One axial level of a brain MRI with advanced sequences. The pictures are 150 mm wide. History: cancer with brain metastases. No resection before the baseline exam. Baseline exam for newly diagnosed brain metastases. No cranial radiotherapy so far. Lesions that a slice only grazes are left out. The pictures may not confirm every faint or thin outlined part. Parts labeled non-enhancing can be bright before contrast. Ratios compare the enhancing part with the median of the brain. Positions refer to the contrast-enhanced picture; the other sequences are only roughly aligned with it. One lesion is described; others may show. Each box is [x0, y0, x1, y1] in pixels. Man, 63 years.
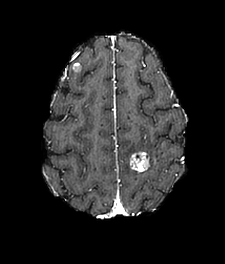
Post-contrast T1-weighted image.
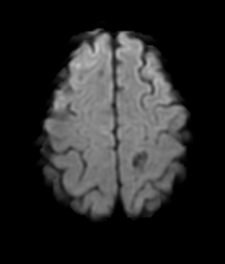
Diffusion-weighted image.
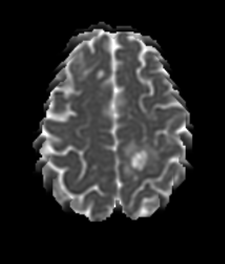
ADC map.
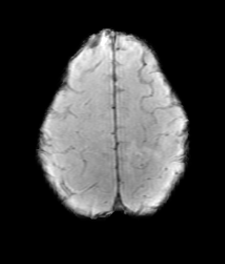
Susceptibility-weighted image.
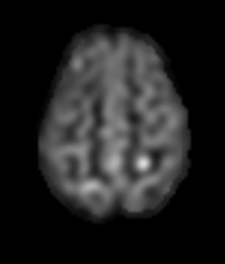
ASL perfusion image.
- A metastatic lesion in the left frontoparietal region measures 16 × 15 mm. A small part of it does not enhance. In the picture: box [129, 151, 150, 173].
- The ADC of the enhancing part is about 1.8 times that of brain.
- There is no marked susceptibility signal loss in it.
- The ASL signal of the enhancing part is about 1.5 times that of brain.